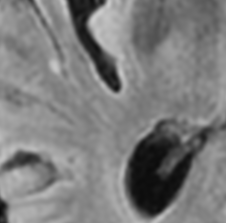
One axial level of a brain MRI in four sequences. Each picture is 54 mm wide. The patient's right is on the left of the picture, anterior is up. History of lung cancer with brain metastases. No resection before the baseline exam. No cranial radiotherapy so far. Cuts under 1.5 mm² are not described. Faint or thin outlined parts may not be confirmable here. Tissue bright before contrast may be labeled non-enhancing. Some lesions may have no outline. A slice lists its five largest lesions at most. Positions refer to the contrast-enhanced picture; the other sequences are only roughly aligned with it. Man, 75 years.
T2 FLAIR image.
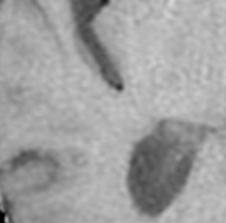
Unenhanced T1-weighted image.
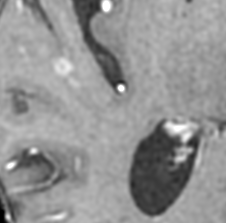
Post-contrast T1-weighted image.
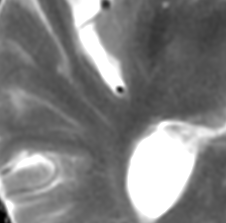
T2-weighted image.
- There is an enhancing nodule in the right temporal lobe, measuring 5 mm.